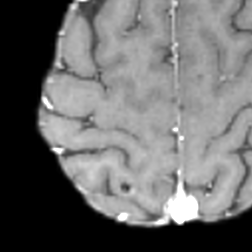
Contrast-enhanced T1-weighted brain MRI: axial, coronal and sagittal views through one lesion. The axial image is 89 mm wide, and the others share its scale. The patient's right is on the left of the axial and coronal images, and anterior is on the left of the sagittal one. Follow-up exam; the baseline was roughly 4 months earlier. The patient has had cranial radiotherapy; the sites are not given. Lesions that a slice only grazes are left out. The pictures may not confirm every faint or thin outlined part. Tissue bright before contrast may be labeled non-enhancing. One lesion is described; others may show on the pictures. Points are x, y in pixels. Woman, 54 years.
Axial: 6 × 6 mm, faint, (125, 188).
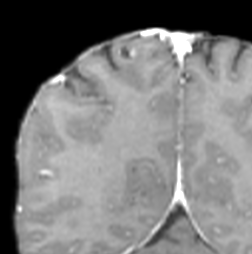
Coronal: 8 × 5 mm, faint, (123, 52).
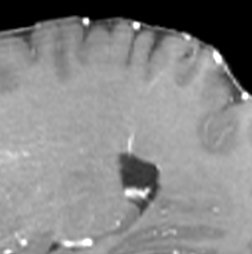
Sagittal: 7 × 4 mm, faint, (190, 54).
- There is a metastatic lesion in the right parietal lobe.
- It measures 6 × 6 mm in the axial plane and 6 mm in total height, with a volume of 0.08 mL.